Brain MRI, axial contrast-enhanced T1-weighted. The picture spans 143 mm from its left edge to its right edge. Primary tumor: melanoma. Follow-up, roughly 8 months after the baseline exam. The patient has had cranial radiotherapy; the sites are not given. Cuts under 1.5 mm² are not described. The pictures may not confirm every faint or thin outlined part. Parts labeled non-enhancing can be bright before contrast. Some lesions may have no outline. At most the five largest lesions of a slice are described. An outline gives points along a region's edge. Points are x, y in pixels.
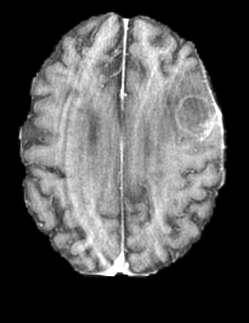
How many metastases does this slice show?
One: 55 mm long and up to 21 mm thick over the left frontal region.
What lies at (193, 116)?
There is a sheet-like enhancing lesion over the left frontal region, measuring 55 mm long and up to 21 mm thick. It enhances as a rim around a non-enhancing center.
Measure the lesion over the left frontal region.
About 55 mm long and up to 21 mm thick.